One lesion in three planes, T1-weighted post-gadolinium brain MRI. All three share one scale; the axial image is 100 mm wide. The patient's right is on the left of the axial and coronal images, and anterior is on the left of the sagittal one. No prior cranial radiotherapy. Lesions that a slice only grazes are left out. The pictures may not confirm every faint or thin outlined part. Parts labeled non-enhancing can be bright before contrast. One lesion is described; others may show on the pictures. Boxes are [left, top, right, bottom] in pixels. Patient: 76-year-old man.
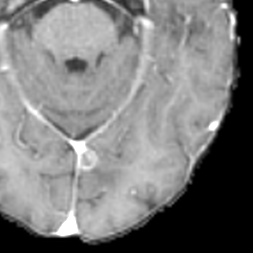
Axial: 10 × 9 mm, box [78, 149, 101, 170].
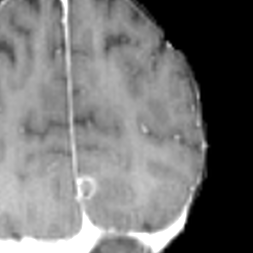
Coronal: 10 × 10 mm, box [78, 175, 101, 199].
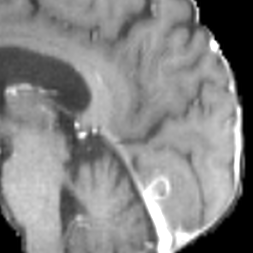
Sagittal: 10 × 9 mm, box [149, 175, 170, 199].
- The images show an enhancing lesion near the tentorium on the left.
- It measures 10 × 9 mm in the axial plane and 9 mm in total height, with a volume of 0.37 mL.
- The non-enhancing core makes up 14% of its volume.